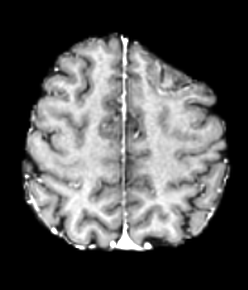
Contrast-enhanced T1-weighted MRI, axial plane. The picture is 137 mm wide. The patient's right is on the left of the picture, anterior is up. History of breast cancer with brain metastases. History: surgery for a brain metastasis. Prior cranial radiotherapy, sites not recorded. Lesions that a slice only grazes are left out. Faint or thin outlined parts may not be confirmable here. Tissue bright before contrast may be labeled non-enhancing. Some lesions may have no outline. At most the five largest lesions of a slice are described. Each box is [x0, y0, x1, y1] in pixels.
{"cavity": "in the left frontal lobe, 20 × 15 mm; box [159, 64, 191, 94]", "lesion 1": "enhancing tissue at the cavity margin in the left frontal lobe, 7 × 4 mm, faint; box [157, 88, 168, 96]"}